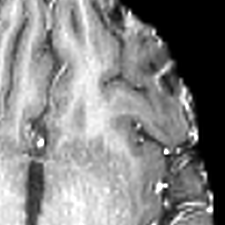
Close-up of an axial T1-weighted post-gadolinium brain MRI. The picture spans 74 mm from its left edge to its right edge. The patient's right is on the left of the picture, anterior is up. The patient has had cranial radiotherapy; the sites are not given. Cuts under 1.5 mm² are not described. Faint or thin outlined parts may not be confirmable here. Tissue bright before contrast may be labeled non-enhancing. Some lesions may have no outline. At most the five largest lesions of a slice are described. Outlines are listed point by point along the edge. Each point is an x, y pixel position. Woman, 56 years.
There is a surgical cavity in the left frontal lobe, 9 × 7 mm on this slice. Position: outline 168,69 177,72 180,87 179,91 173,95 166,92 158,80. Enhancing tissue at the cavity margin in the left frontal lobe measures 10 mm long and up to 3 mm thick. Location in the picture: outline 167,61 172,61 173,65 171,69 168,70 165,75 159,79 158,81 163,86 163,89 159,90 156,85 156,72 161,69.